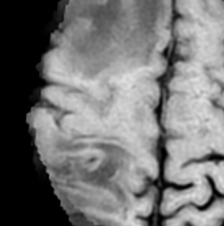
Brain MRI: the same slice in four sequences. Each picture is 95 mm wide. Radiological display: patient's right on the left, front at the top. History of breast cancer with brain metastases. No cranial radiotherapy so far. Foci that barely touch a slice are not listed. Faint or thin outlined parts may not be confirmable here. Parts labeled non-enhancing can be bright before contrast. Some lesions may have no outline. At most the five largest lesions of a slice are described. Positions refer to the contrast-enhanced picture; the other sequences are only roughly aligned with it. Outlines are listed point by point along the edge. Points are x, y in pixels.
Pre-contrast T1-weighted image.
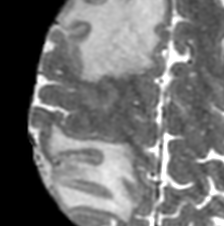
T2-weighted image.
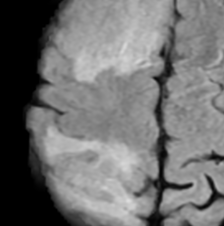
T2 FLAIR image.
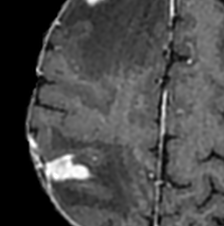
Post-contrast T1-weighted image.
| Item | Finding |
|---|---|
| Lesion 1 | metastasis in the right parietal lobe, 20 × 14 mm, edema 52 × 37 mm; outline 69,152 74,155 77,162 90,169 92,173 90,179 85,182 52,180 46,171 48,162 |
| Lesion 2 | metastasis in the right frontal lobe, 8 × 3 mm in the part shown, edema 52 × 43 mm; outline 84,0 103,0 103,2 99,5 90,6 86,4 |